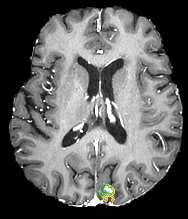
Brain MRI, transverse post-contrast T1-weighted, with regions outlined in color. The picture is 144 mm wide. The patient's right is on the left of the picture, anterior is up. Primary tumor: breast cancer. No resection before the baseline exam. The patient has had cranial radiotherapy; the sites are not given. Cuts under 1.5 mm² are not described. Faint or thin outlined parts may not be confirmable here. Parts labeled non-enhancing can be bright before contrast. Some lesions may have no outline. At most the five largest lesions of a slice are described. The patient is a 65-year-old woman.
Yellow: tumor; green: part labeled non-enhancing.
- A metastatic lesion in the left parieto-occipital region measures 14 × 11 mm in two parts. It has a part labeled non-enhancing.